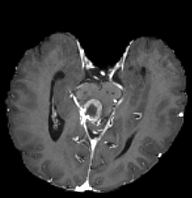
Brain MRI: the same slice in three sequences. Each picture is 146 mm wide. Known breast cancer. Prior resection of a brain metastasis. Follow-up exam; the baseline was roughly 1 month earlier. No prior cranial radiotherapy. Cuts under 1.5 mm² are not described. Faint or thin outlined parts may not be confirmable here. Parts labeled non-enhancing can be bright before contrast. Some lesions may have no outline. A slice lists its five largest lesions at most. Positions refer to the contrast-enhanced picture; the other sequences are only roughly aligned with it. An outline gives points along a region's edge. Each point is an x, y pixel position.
Post-contrast T1-weighted image.
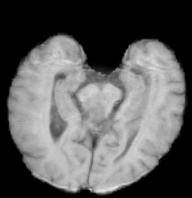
Pre-contrast T1-weighted image.
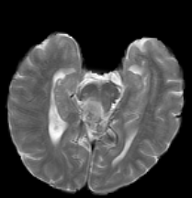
T2-weighted image.
- An enhancing lesion, 20 × 16 mm, lies in the posterior fossa, near the midline. A non-enhancing core lies within it. Bright T2/FLAIR signal (edema or treatment change) of 21 × 13 mm is outlined beside it. Position: outline 92,97 102,104 101,119 95,124 86,120 81,110.